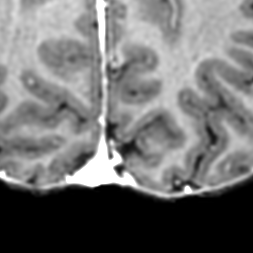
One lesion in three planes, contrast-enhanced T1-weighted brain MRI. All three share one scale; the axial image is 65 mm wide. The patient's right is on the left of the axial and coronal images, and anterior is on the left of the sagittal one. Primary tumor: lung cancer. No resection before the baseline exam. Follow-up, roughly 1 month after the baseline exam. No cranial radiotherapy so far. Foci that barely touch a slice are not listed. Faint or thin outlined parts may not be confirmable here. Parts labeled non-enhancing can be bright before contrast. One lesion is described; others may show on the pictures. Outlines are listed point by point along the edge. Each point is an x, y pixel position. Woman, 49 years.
Axial: 6 × 5 mm, outline (111, 48) (122, 49) (127, 59) (119, 70) (110, 68) (108, 56).
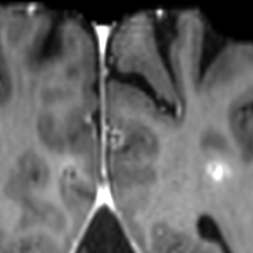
Coronal: 6 × 4 mm, faint, outline (113, 126) (124, 131) (124, 144) (117, 152) (109, 149).
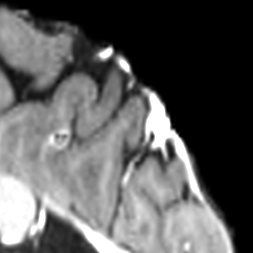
Sagittal: 7 × 6 mm, outline (64, 126) (70, 128) (70, 144) (66, 151) (57, 151) (48, 144) (48, 136) (59, 136) (59, 130).
There is an enhancing metastasis in the paramedian parietal region. It measures 6 × 5 mm in the axial plane and 6 mm in total height, with a volume of 0.07 mL.